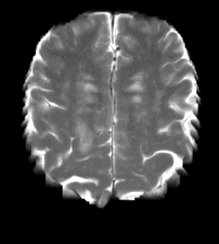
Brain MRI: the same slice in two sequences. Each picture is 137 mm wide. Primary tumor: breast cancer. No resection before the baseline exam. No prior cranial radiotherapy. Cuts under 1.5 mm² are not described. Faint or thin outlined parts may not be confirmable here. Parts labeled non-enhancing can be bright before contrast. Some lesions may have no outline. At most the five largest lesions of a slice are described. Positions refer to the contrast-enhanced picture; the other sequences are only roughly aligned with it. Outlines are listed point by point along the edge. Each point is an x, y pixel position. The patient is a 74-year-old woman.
T2-weighted image.
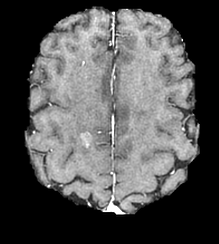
Contrast-enhanced T1-weighted image.
Findings: An enhancing lesion, 11 × 8 mm, lies in the right frontal lobe. Surrounding edema measures 22 × 12 mm on this slice. Location in the picture: outline 85,131 89,131 93,138 89,148 85,148 81,144 80,134.
Impression: Enhancing nodule in the right frontal lobe.